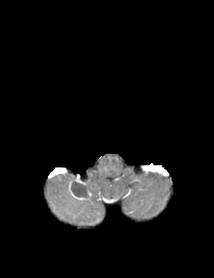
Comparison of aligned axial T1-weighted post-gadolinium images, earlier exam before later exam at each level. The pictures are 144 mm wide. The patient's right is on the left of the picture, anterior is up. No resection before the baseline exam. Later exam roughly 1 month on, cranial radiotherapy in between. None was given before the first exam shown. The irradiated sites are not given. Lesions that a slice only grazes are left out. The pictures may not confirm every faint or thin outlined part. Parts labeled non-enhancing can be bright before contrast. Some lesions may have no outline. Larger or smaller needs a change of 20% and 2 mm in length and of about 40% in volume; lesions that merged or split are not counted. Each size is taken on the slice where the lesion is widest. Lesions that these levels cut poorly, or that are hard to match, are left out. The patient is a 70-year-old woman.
Level 1, earlier: lesion in the right cerebellar hemisphere, 19 mm.
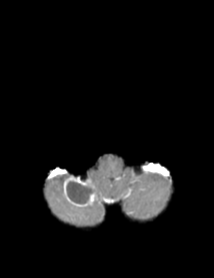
Level 1, later: the lesion in the right cerebellar hemisphere increased from 19 to 31 mm (volume 2.0 to 7.9 mL).
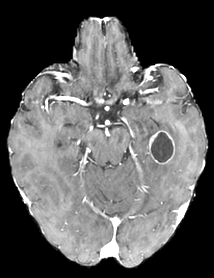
Level 2, earlier: lesion in the left temporo-insular region, 24 mm.
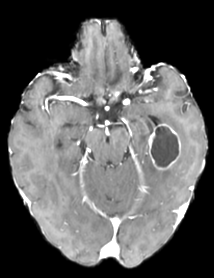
Level 2, later: the lesion in the left temporo-insular region has grown from 24 to 34 mm.
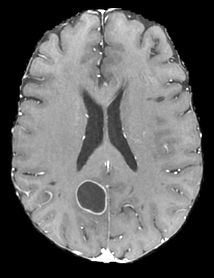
Level 3, earlier: lesion in the right parieto-occipital region, 28 mm.
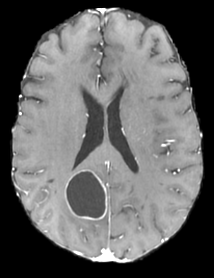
Level 3, later: the lesion in the right parieto-occipital region is larger: 38 mm, previously 28 mm (volume 6.8 to 20 mL).
- Among the lesions described: three larger.